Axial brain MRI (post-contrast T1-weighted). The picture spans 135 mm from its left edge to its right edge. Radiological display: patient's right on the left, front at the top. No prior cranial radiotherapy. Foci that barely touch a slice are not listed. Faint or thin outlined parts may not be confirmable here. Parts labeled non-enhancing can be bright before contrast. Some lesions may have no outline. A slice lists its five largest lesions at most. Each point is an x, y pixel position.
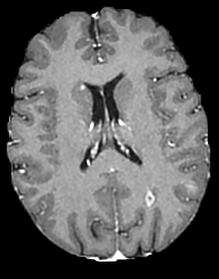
Two lesions are outlined on this slice. An enhancing metastasis in the right cerebral hemisphere measures 4 mm. In the picture: (81, 87). A metastasis, 10 × 8 mm, lies in the left parietal lobe. Position: (149, 199).